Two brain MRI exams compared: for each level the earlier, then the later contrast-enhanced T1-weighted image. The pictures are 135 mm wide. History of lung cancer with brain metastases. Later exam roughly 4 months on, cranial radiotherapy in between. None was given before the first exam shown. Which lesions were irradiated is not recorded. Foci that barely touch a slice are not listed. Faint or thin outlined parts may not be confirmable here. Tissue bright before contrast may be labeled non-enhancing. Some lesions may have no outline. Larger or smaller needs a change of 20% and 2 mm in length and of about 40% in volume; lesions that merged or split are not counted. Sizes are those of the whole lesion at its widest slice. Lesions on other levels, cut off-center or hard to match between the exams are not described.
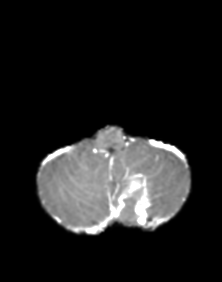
Level 1, earlier: enhancing tissue at the cavity margin in the left cerebellar hemisphere, 34 mm.
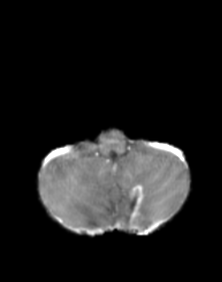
Level 1, later: the enhancing tissue at the cavity margin in the left cerebellar hemisphere is smaller: 23 mm, previously 34 mm (volume 4.3 to 1.2 mL).
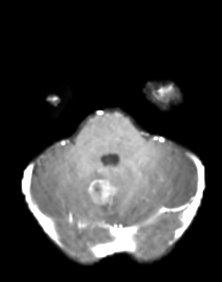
Level 2, earlier: lesion in the right cerebellar hemisphere, 18 mm.
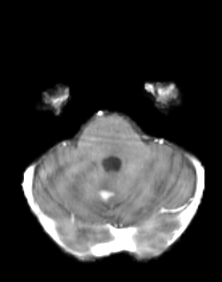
Level 2, later: the lesion in the right cerebellar hemisphere is smaller: 10 mm, previously 18 mm.
Findings: Outlined metastases on the whole exam apart from tissue at the site of surgery: one earlier, one now. Their total volume went from 2.2 to 0.26 mL. Among the lesions described: two smaller.
Impression: Smaller lesions.